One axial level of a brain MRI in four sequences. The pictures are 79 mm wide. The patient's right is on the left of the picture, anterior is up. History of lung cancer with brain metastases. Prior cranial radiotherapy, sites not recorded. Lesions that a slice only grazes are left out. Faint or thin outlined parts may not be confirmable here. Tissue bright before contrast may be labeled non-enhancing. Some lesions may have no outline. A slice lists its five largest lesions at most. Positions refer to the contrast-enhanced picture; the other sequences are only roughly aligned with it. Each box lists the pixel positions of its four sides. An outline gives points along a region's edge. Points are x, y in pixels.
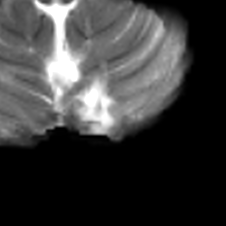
T2-weighted image.
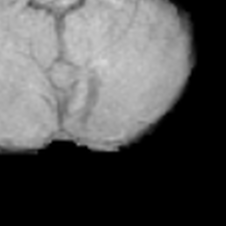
Unenhanced T1-weighted image.
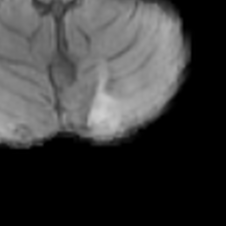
T2 FLAIR image.
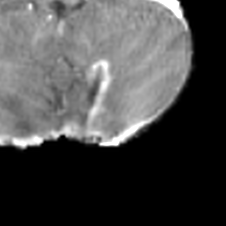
Contrast-enhanced T1-weighted image.
Findings: There is a surgical cavity in the left cerebellar hemisphere, 18 × 6 mm on this slice. Position: box left=85, top=67, right=106, bottom=115. In the left cerebellar hemisphere there is enhancing tissue at the cavity margin, 22 mm long and up to 4 mm thick. Position: outline (101, 59) (109, 61) (113, 81) (110, 83) (107, 93) (101, 95) (101, 102) (105, 113) (98, 115) (93, 121) (88, 121) (86, 116) (93, 112) (95, 103) (99, 100) (101, 77) (105, 74) (105, 69) (101, 68) (90, 80) (87, 75) (91, 72) (93, 63).
Impression: Enhancement along the surgical cavity in the left cerebellar hemisphere.